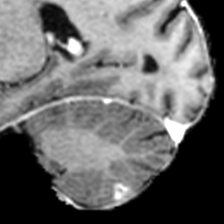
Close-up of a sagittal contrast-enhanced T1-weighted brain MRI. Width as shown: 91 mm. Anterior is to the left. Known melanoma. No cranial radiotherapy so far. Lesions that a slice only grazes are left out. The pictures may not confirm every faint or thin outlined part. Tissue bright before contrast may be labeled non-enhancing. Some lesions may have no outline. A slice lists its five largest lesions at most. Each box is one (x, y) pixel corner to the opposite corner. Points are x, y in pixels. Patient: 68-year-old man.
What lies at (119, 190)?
A metastatic lesion in the left cerebellar hemisphere measures 17 × 7 mm. It has a part labeled non-enhancing.
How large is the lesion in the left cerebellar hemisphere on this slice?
About 17 × 7 mm.